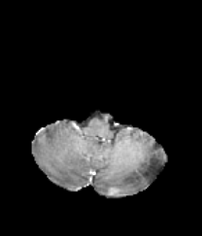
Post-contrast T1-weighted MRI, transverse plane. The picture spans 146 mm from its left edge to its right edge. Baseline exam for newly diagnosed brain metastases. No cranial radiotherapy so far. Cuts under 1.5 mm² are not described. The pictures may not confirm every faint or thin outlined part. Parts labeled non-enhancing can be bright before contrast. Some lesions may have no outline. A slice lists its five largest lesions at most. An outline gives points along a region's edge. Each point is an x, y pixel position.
Findings: An enhancing nodule in the left cerebellar hemisphere measures 9 × 6 mm. Location in the picture: outline (110, 188) (118, 188) (120, 189) (120, 192) (116, 195) (108, 195) (108, 190).
Impression: Enhancing lesion in the left cerebellar hemisphere.